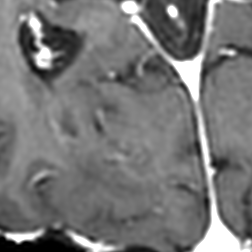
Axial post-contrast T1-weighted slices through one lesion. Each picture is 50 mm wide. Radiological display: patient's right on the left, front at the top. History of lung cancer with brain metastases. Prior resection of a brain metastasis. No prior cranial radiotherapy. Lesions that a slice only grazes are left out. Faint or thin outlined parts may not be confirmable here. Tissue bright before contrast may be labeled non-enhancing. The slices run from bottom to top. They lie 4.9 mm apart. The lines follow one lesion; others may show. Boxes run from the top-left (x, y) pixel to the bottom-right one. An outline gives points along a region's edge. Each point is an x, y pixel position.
Slice 1: the lesion has no outline here.
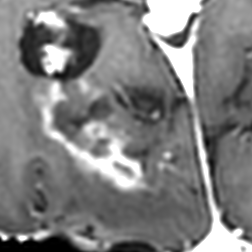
Slice 2: 28 × 14 mm in two parts, parts at outline 52,82 65,88 69,101 52,113 52,125 73,144 85,146 94,154 103,150 103,142 100,139 93,144 84,136 86,123 98,121 114,129 128,140 126,151 142,164 145,176 138,191 116,191 48,137 37,109 37,95 and outline 83,76 99,89 101,96 96,101 79,91 76,80.
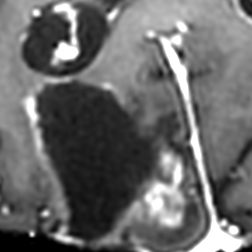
Slice 3: 41 × 18 mm in three parts, parts at outline 35,83 41,85 34,100 34,111 44,143 42,153 34,148 34,125 23,105 24,93 and outline 49,75 64,75 69,79 66,83 47,83 44,78 and outline 165,149 184,164 184,222 171,230 131,212 132,199 149,178 169,178 156,165.
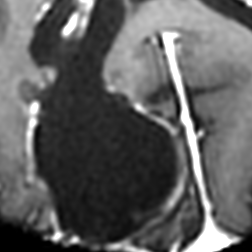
Slice 4: 35 × 11 mm in two parts, parts at outline 34,101 39,101 38,120 34,128 34,154 28,156 26,112 and outline 180,184 184,186 184,190 178,193 173,205 167,207 167,199 170,193 175,191.
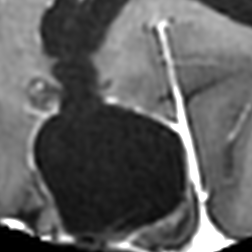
Slice 5: 20 × 6 mm in three parts, parts at box (27, 129) to (34, 148) and box (34, 111) to (48, 128) and box (107, 96) to (118, 104).
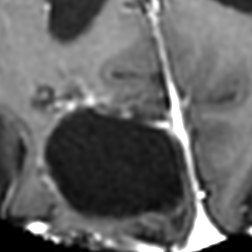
Slice 6: 8 × 4 mm, outline 89,92 97,99 96,109 77,109 64,116 55,106 57,99 64,103 83,100.
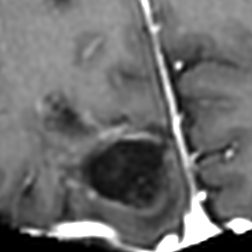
Slice 7: the lesion has no outline here.
{"lesion": "enhancement along the surgical cavity in the right parieto-occipital region", "size": "41 mm in the axial plane and 29 mm in height, 1.7 mL"}